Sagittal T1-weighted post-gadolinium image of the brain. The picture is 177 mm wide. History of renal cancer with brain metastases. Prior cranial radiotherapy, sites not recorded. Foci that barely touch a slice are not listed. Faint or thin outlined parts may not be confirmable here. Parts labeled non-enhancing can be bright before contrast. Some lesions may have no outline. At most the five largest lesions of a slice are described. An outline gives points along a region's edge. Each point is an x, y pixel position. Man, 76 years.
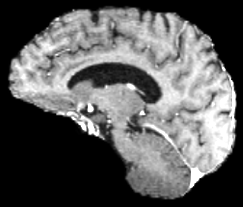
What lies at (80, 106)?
A metastasis, 7 × 6 mm, lies in the right cerebral hemisphere.
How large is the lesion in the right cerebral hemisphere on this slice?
About 7 × 6 mm.
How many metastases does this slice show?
One: 7 × 6 mm in the right cerebral hemisphere.